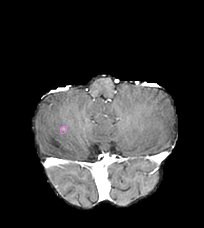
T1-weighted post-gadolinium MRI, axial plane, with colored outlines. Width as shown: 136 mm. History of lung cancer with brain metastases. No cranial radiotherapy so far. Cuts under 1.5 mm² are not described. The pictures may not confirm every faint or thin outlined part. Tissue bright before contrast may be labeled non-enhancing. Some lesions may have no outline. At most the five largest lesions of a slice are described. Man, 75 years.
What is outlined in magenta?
In the right cerebellar hemisphere there is a poorly enhancing lesion, 4 mm.